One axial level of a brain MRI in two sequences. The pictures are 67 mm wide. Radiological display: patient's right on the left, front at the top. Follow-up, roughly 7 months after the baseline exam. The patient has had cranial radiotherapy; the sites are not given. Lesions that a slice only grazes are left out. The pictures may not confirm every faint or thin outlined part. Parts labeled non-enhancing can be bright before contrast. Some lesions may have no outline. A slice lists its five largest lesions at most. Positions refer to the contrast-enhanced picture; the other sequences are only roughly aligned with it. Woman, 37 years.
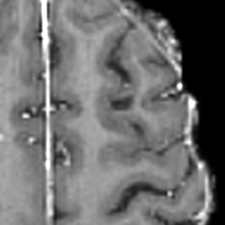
Post-contrast T1-weighted image.
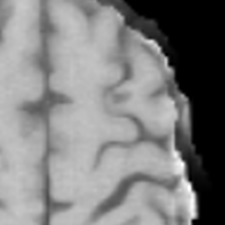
Pre-contrast T1-weighted image.
A resection cavity of 7 × 4 mm lies in the left frontal lobe.